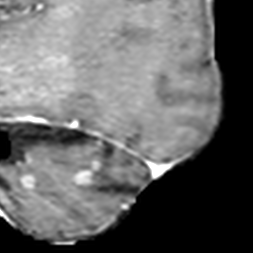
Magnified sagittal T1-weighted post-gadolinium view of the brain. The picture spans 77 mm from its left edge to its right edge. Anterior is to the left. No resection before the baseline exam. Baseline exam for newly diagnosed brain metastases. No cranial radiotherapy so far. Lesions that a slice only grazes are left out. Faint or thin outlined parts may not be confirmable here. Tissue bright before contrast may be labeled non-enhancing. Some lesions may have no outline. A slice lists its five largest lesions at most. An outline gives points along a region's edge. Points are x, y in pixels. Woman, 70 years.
An enhancing metastasis, 5 × 5 mm, lies in the left cerebellar hemisphere. Location in the picture: outline (25, 172) (37, 178) (33, 190) (23, 190) (19, 184). An enhancing metastasis, 10 × 6 mm, lies in the left cerebellar hemisphere. Location in the picture: outline (93, 159) (101, 162) (101, 168) (95, 172) (92, 184) (86, 187) (77, 185) (73, 181) (74, 173) (87, 168).